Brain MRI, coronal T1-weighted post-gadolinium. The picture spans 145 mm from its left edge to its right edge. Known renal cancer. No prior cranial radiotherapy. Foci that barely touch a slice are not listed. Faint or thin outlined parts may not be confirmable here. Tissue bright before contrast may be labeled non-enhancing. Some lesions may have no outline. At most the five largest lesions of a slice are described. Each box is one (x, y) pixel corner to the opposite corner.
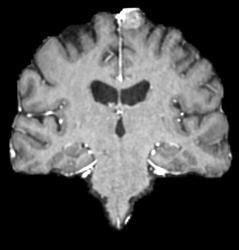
{"lesion 1": "enhancing lesion in the left frontal lobe, 13 × 12 mm; box (122, 10) to (141, 29)"}